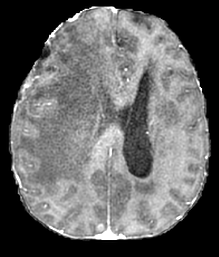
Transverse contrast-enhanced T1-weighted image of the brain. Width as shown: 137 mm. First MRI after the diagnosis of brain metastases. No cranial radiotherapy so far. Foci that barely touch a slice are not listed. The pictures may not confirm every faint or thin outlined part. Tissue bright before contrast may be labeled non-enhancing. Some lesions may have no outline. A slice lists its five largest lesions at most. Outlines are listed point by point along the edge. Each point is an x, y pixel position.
- A resection cavity of 26 × 18 mm lies in the right fronto-insular region. Position: outline 46,46 52,46 55,49 58,48 61,52 64,50 69,50 74,56 74,63 64,64 61,61 60,55 56,56 52,61 55,72 49,75 47,73 45,73 41,76 37,76 42,56 46,52.
- There is enhancement along the surgical cavity in the right frontal lobe, measuring 17 × 10 mm in two parts. Position: parts at outline 47,72 49,74 55,72 56,76 51,81 50,84 44,85 43,82 41,82 40,83 43,86 40,86 39,82 35,79 35,76 40,76 and outline 54,65 57,65 59,69 54,68.
- In the right parieto-occipital region there is an enhancing metastasis, 6 × 6 mm. Position: outline 101,223 105,226 103,232 97,231 97,225.